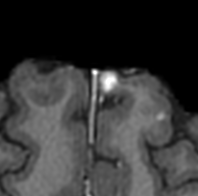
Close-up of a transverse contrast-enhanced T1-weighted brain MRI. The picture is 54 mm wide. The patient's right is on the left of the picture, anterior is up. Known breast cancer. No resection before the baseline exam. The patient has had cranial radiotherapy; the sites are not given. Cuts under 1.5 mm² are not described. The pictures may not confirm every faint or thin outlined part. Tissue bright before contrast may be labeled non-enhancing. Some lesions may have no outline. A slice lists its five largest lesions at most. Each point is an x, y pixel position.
- An enhancing nodule in the paramedian frontal region measures 6 × 6 mm. In the picture: (109, 80).
- An enhancing lesion in the left frontal lobe measures 2 mm. In the picture: (160, 116).